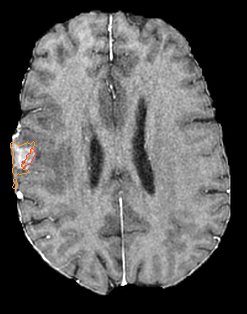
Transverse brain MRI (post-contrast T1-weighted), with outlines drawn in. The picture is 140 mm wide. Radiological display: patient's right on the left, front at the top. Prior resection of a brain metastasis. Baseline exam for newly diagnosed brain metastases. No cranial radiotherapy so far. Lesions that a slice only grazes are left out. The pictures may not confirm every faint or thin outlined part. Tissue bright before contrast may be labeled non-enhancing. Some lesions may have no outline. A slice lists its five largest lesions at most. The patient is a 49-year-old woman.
Red: tumor; orange: surgical cavity.
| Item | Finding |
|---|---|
| Cavity | in the right frontoparietal region, 21 × 16 mm |
| Lesion 1 | enhancement along the surgical cavity in the right frontoparietal region, 12 mm long and up to 3 mm thick |